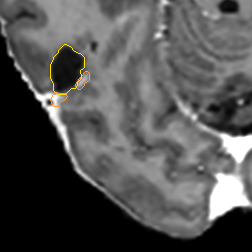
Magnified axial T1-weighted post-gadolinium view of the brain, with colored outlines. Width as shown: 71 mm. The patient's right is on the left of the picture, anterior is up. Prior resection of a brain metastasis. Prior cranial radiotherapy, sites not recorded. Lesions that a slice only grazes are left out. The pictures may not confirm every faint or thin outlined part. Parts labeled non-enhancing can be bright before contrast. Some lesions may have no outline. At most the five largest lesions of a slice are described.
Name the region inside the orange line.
There is enhancement along the surgical cavity in the right temporal lobe, measuring 13 × 4 mm in two parts.
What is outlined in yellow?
A resection cavity of 14 × 9 mm lies in the right temporal lobe.